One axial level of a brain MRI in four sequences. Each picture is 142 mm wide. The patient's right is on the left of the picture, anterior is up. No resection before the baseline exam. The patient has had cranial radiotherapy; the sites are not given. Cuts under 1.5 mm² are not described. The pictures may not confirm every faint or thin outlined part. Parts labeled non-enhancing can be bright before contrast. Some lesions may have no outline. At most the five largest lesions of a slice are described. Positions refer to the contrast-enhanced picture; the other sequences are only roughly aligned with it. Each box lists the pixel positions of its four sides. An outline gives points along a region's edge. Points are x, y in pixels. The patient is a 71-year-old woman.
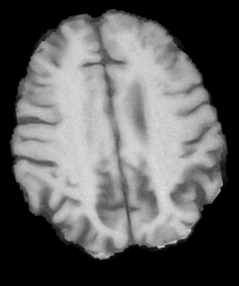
Pre-contrast T1-weighted image.
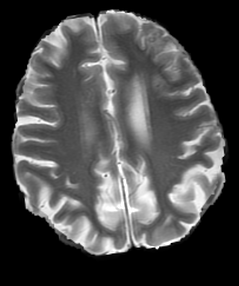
T2-weighted image.
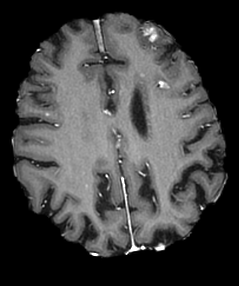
Post-contrast T1-weighted image.
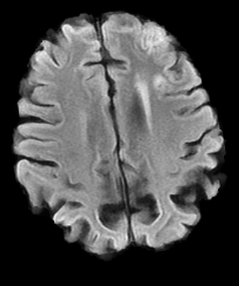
FLAIR image.
- An enhancing nodule, 3 mm, lies in the right frontal lobe. Position: box left=45, top=112, right=49, bottom=117.
- There is a lesion in the right frontoparietal region, measuring 2 mm. Its enhancement is faint at this level. There is no edema around it at this level. Position: box left=85, top=184, right=88, bottom=187.
- There is a poorly enhancing lesion in the left fronto-insular region, measuring 3 mm. Position: box left=140, top=73, right=145, bottom=78.
- In the left frontal lobe there is a metastasis, 10 × 8 mm. T2/FLAIR-bright signal around it, in keeping with edema, spans 17 × 15 mm. Location in the picture: outline (153, 26) (158, 33) (158, 39) (154, 43) (149, 41) (148, 36) (144, 36) (144, 29).
- In the left frontal lobe there is an enhancing nodule, 9 × 5 mm. Bright T2/FLAIR signal (edema or treatment change) of 8 × 6 mm is outlined beside it. In the picture: outline (158, 81) (167, 82) (171, 86) (171, 89) (169, 91) (163, 90) (160, 87) (158, 87).